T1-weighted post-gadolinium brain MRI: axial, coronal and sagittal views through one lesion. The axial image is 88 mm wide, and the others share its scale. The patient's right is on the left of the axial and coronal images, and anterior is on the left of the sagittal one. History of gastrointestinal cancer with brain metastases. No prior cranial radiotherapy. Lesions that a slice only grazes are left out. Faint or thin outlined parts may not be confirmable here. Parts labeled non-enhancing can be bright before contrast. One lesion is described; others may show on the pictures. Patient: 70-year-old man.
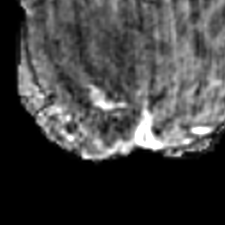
Axial: 18 mm long and up to 5 mm thick.
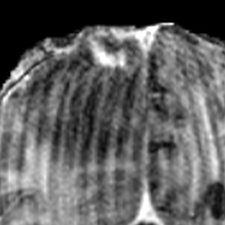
Coronal: 17 mm long and up to 5 mm thick.
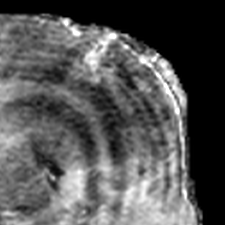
Sagittal: 12 × 8 mm.
Findings: The images show enhancing tissue at the cavity margin in the right frontoparietal region. It extends over 18 mm in the axial plane and 13 mm in height; volume 0.41 mL.